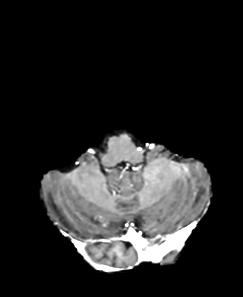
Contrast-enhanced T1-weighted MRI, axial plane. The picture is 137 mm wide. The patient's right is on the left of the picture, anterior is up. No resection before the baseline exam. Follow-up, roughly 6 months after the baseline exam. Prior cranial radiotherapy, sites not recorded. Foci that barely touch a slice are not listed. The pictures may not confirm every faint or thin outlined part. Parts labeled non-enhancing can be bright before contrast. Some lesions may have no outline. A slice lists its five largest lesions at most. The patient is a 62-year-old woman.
An enhancing lesion in the right cerebellar hemisphere measures 7 × 2 mm in two parts.